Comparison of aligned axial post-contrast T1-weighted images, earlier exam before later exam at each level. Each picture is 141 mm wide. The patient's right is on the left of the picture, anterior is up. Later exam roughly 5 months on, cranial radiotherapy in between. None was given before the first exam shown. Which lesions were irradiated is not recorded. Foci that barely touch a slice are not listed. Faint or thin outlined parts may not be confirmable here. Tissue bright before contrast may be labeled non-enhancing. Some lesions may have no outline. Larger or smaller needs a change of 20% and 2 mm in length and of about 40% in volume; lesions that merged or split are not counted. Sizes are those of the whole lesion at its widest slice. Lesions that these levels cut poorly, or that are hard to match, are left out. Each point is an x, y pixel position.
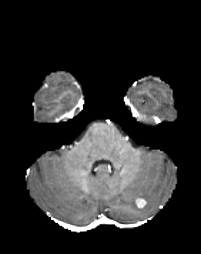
Level 1, earlier: lesion in the left cerebellar hemisphere, 10 mm, (140, 202).
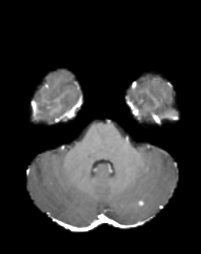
Level 1, later: the lesion in the left cerebellar hemisphere is smaller: 5 mm, previously 10 mm, (140, 202).
Outlined metastases on the whole exam: one earlier, one now. Their total volume went from 0.22 to 0.05 mL. Among the lesions described: one smaller.